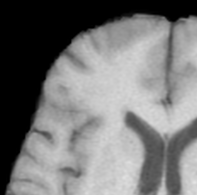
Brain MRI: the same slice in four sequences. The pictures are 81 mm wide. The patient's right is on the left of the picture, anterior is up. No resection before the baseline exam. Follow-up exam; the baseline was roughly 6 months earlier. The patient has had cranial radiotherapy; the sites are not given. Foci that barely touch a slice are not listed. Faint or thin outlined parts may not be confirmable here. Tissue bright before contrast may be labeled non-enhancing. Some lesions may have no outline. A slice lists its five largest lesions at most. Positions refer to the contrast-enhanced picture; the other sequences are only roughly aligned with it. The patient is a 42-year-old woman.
Unenhanced T1-weighted image.
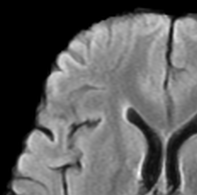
T2 FLAIR image.
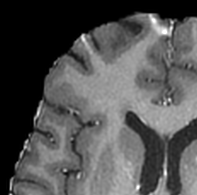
Contrast-enhanced T1-weighted image.
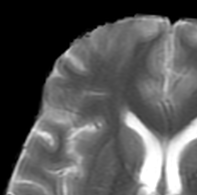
T2-weighted image.
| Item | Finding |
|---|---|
| Lesion 1 | metastatic lesion in the right frontal lobe, 6 × 3 mm |
| Lesion 2 | enhancing lesion in the right frontal lobe, 11 × 6 mm |